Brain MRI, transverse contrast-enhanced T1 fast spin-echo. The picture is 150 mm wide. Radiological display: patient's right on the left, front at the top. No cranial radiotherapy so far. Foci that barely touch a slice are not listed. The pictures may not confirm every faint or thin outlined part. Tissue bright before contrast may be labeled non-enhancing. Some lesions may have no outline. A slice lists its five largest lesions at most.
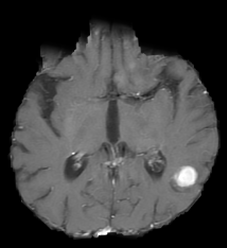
An enhancing metastasis in the left temporoparietal region measures 18 × 16 mm.